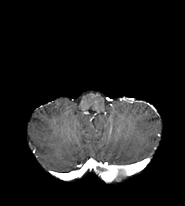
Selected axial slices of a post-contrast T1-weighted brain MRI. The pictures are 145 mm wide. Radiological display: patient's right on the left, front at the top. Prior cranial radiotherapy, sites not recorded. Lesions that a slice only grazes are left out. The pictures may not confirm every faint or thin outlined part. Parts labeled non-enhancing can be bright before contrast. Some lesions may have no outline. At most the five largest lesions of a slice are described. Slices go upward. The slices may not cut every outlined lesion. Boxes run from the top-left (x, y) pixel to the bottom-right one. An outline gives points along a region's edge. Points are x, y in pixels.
Slice 1: No metastasis is outlined at this level.
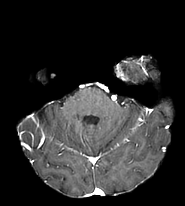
Slice 2: No metastasis recorded here.
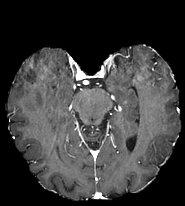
Slice 3: No lesion marked on this slice.
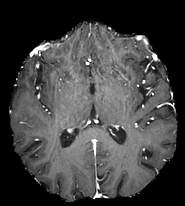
Slice 4: Thin, surface-based enhancing metastasis over the left frontal region, 12 mm long and up to 3 mm thick, box (136, 35) to (148, 46).
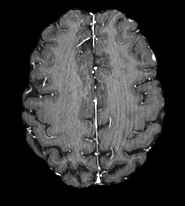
Slice 5: Enhancing nodule at the surface of the left frontal lobe, 4 mm, box (128, 19) to (132, 22); sheet-like enhancing lesion over the left frontal region, 11 mm long and up to 3 mm thick, outline 150,49 153,50 156,62 151,58 152,54.
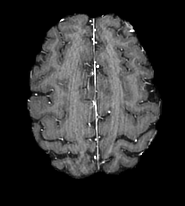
Slice 6: Enhancing metastasis at the surface of the left frontal lobe, 7 × 4 mm, box (125, 22) to (132, 29).
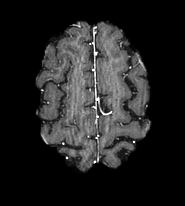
Slice 7: Sheet-like enhancing lesion over the left frontal region, 11 mm long and up to 3 mm thick, outline 137,55 140,56 141,61 144,64 144,68 139,63.
- The exam shows five outlined metastases, 0.38 mL in all.
- The largest by volume, 12 × 6 mm, is over the left frontal region.